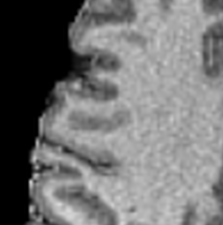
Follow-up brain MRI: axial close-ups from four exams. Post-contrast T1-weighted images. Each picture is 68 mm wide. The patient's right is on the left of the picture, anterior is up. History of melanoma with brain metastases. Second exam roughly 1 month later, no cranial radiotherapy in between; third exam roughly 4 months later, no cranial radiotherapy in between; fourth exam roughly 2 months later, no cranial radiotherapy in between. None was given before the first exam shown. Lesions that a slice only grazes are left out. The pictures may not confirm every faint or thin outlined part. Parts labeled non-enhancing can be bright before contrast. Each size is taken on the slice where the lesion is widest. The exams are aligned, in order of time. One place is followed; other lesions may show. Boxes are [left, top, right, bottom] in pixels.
First exam: 4 mm, 0.02 mL, box [73, 82, 82, 91].
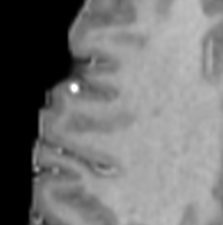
Second exam: 4 mm, 0.03 mL, box [68, 84, 77, 96].
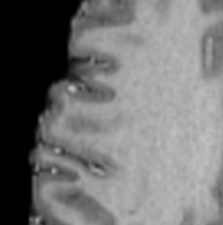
Third exam: 4 mm, 0.02 mL, box [68, 84, 77, 93].
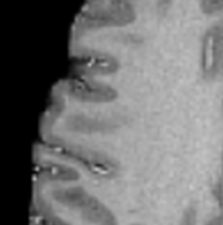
Fourth exam: no lesion outlined at this place.
The images follow a metastasis in the right frontal lobe. On the second exam, it measures 4 mm against 4 mm before (volume 0.02 to 0.03 mL). On the third exam, it measures 4 mm against 4 mm before (volume 0.03 to 0.02 mL). On the fourth exam, it is not outlined any more (4 mm before).